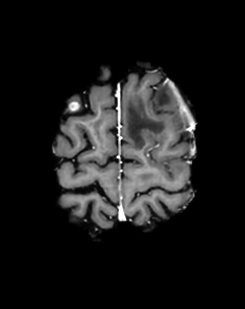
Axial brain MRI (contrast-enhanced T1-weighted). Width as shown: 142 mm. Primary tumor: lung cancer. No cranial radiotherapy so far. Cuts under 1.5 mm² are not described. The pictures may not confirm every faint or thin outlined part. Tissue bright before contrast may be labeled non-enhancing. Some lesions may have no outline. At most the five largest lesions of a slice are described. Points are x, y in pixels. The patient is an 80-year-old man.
Two lesions are outlined on this slice. In the right frontal lobe there is a metastasis, 7 × 7 mm. Position: (74, 105). In the left frontal lobe there is an enhancing metastasis, 44 × 9 mm in two parts. Location in the picture: parts at (192, 120) and (194, 143).